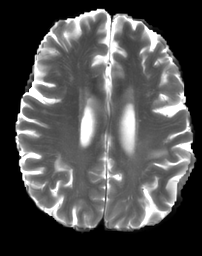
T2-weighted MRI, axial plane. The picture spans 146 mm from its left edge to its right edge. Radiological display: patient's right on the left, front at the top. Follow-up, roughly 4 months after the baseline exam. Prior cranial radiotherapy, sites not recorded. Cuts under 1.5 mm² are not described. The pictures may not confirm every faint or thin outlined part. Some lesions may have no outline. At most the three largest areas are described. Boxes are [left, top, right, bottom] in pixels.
{"edema 1": "21 × 12 mm in the left frontoparietal region; box [145, 148, 174, 161]"}